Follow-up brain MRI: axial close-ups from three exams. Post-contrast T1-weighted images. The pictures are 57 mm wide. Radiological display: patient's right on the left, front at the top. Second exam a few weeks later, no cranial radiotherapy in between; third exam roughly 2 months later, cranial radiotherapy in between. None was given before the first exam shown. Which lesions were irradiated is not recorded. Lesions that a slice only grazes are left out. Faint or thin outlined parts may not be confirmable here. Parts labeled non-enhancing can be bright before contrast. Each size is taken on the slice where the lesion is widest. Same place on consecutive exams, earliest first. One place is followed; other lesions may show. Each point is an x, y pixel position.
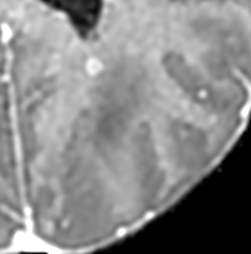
First exam: 4 mm, 0.02 mL, (92, 67).
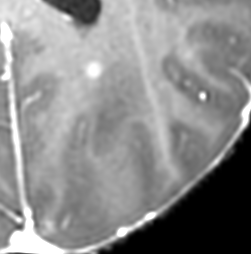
Second exam: 5 mm, 0.05 mL, (95, 68).
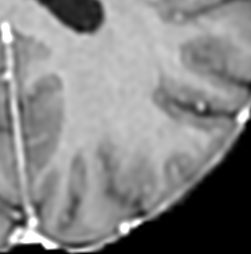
Third exam: no lesion outlined at this place.
The images follow a lesion in the left parietal lobe. On the second exam, it measures 5 mm against 4 mm before (volume 0.02 to 0.05 mL). On the third exam, it has no outline now; it measured 5 mm.